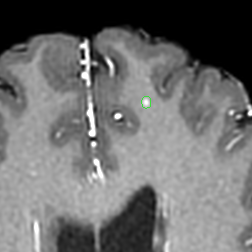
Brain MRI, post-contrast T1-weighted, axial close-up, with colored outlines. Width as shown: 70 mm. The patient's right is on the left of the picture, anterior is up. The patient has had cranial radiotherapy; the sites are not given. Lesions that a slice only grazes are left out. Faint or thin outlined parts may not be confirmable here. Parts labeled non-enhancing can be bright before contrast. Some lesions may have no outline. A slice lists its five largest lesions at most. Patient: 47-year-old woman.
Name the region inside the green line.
An enhancing lesion, 3 mm, lies in the left frontal lobe.